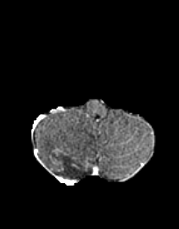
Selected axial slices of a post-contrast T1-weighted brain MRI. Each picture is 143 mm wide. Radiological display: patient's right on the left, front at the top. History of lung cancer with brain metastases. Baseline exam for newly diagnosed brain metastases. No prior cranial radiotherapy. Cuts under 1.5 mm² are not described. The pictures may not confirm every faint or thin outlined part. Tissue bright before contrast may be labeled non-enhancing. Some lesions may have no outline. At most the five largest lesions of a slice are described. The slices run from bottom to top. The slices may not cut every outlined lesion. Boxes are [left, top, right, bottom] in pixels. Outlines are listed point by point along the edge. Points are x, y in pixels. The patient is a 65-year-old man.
Slice 1: Enhancing tissue at the cavity margin in the right cerebellar hemisphere, 26 × 18 mm in four parts, largest parts at outline 49,155 53,155 53,157 55,158 57,161 61,161 61,165 62,166 64,166 65,167 65,170 61,170 58,164 56,164 55,163 55,164 53,163 53,161 49,158 and box [53, 148, 65, 154] and box [73, 157, 81, 161]; enhancement along the surgical cavity in the right cerebellar hemisphere, 4 mm, box [64, 153, 69, 155]; enhancing tissue at the cavity margin in the right cerebellar hemisphere, 4 mm, box [73, 164, 77, 167]; surgical cavity in the right cerebellar hemisphere, 23 × 13 mm; box [53, 151, 78, 173].
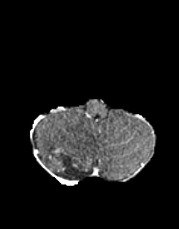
Slice 2: Enhancing tissue at the cavity margin in the right cerebellar hemisphere, 26 × 18 mm in three parts, parts at outline 56,148 64,148 65,149 64,152 60,152 57,154 54,153 52,155 57,161 61,162 61,165 64,166 66,168 65,170 61,170 58,165 55,164 54,161 49,158 49,155 52,153 52,151 54,151 and box [67, 149, 72, 153] and box [73, 157, 81, 163]; enhancing tissue at the cavity margin in the right cerebellar hemisphere, 5 mm, box [73, 164, 78, 168]; surgical cavity in the right cerebellar hemisphere, 26 × 15 mm; box [52, 149, 79, 174].
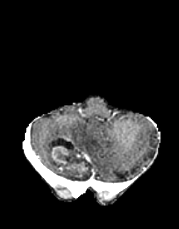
Slice 3: Enhancing tissue at the cavity margin in the right cerebellar hemisphere, 37 × 16 mm in five parts, largest parts at outline 61,135 65,135 66,137 68,137 70,135 70,138 72,139 72,141 75,145 71,142 68,142 65,139 61,138 and outline 84,161 84,165 85,166 89,166 89,169 87,171 87,172 82,172 81,171 81,167 80,166 78,168 79,170 77,168 74,169 72,166 74,166 75,164 81,164 82,166 82,165 82,162 and outline 82,152 90,156 91,164 82,157 81,158 76,158 75,157 77,153 80,154; surgical cavity in the right cerebellar hemisphere, 43 × 26 mm; box [49, 137, 89, 181].
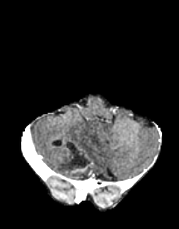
Slice 4: Enhancement along the surgical cavity in the right cerebellar hemisphere, 5 × 2 mm, box [50, 143, 55, 148]; enhancement along the surgical cavity in the right cerebellar hemisphere, 38 × 21 mm in five parts, largest parts at box [55, 134, 61, 139] and outline 92,161 94,163 93,166 89,168 88,170 86,170 84,173 81,172 72,173 72,170 84,168 and box [84, 154, 88, 159]; enhancement along the surgical cavity in the right cerebellar hemisphere, 2 mm, box [59, 146, 61, 148]; enhancement along the surgical cavity in the right cerebellar hemisphere, 17 × 7 mm in two parts, parts at box [63, 137, 67, 145] and outline 65,146 72,153 64,158 68,152 67,150 64,149; enhancement along the surgical cavity in the cerebellum near the midline, 6 × 2 mm, box [88, 170, 91, 177]; surgical cavity in the right cerebellar hemisphere, 40 × 26 mm; box [52, 139, 89, 181].
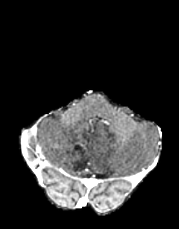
Slice 5: Enhancement along the surgical cavity in the right cerebellar hemisphere, 26 × 13 mm in four parts, largest parts at box [75, 142, 82, 146] and box [78, 172, 81, 175] and box [85, 168, 89, 172]; enhancing tissue at the cavity margin in the cerebellum near the midline, 4 mm, box [88, 161, 90, 166]; surgical cavity in the right cerebellar hemisphere, 13 × 9 mm; parts at box [73, 158, 87, 170] and box [74, 145, 84, 154].
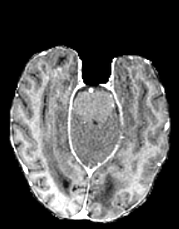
Slice 6: No metastasis recorded here.
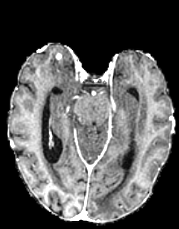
Slice 7: Metastasis in the right frontotemporal region, 7 × 7 mm, box [55, 53, 63, 61].
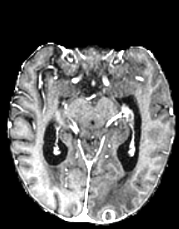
Slice 8: Metastasis in the left parieto-occipital region, 13 × 12 mm, box [102, 209, 116, 223].
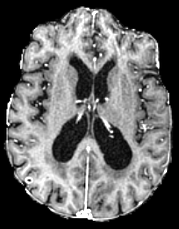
Slice 9: Enhancing lesion in the right parietal lobe, 7 × 6 mm, box [24, 177, 33, 183].
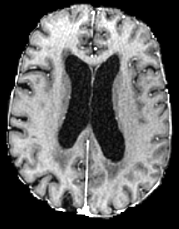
Slice 10: No lesion marked on this slice.
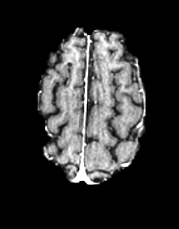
Slice 11: No metastasis recorded here.
Number of metastases: three; total tumor volume 1.1 mL. The largest by volume lies in the left parieto-occipital region and measures 13 × 12 mm. Surgical cavity in the right cerebellar hemisphere, 43 × 26 mm, with 2.0 mL of enhancing tissue at its margin.